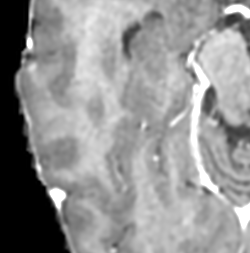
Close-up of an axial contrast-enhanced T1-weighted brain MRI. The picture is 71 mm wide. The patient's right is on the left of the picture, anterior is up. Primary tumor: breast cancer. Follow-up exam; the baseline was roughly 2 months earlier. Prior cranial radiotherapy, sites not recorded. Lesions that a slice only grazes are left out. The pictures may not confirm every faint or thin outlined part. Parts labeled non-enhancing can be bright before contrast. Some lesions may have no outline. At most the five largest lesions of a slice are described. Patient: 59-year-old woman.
There is an enhancing lesion in the right temporal lobe, measuring 4 mm.